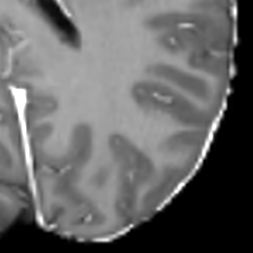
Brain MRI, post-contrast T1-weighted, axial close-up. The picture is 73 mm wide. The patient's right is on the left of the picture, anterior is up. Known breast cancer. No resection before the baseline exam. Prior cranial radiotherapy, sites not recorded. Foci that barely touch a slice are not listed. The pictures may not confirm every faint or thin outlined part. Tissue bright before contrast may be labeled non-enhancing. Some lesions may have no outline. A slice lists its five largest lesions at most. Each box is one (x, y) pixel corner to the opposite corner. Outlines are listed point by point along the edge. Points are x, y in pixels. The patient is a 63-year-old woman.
- Over the left cerebral hemisphere there is a sheet-like enhancing lesion, 81 mm from end to end in six parts in the part shown. In the picture: largest parts at outline 124,227 129,227 130,228 130,231 125,234 121,234 117,239 112,239 106,242 97,242 95,241 96,239 104,239 107,234 114,234 116,232 120,232 and outline 212,131 213,140 210,145 210,151 205,155 203,165 198,169 196,175 190,179 188,183 175,194 161,210 156,210 157,204 195,167 198,155 203,151 205,139 210,135 and outline 223,101 227,102 227,110 222,112 222,118 217,122 220,126 213,130 212,123 215,119 215,114 222,110.
- In the left temporoparietal region there is an enhancing lesion, 2 mm. Location in the picture: box (229, 65) to (234, 72).
- At the surface of the left temporoparietal region there is a faint lesion, 2 mm. In the picture: box (229, 55) to (234, 62).